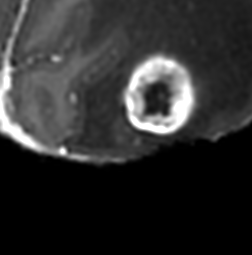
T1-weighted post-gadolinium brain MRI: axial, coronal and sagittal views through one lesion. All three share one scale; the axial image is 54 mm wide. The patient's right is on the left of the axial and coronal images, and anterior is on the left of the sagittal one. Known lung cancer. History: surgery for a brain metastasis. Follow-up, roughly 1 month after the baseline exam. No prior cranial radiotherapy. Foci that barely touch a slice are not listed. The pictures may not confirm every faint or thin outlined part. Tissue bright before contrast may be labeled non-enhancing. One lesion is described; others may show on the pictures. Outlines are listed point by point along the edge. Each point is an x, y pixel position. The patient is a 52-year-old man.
Axial: 18 × 17 mm, outline 148,54 173,56 191,71 198,89 197,110 184,129 170,136 145,133 126,121 126,75.
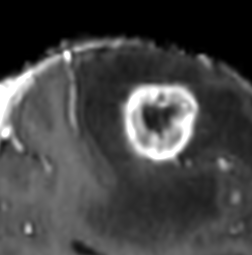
Coronal: 19 × 18 mm, outline 145,79 185,82 202,104 185,156 161,166 136,159 121,134 125,91.
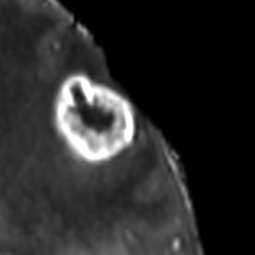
Sagittal: 21 × 18 mm, outline 80,69 114,85 137,111 130,148 99,166 74,159 53,131 57,87.
The images show an enhancing lesion in the left parieto-occipital region. Overall size: 18 × 17 mm axially, 20 mm craniocaudally; volume 2.9 mL. About 8% of the lesion does not enhance.